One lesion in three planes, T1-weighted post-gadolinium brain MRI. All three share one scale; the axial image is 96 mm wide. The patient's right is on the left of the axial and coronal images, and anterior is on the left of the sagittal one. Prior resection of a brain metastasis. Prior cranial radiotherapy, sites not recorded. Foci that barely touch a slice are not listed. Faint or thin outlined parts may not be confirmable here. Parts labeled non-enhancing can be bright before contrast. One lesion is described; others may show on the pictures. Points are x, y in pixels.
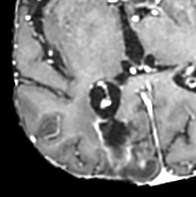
Axial: 28 × 15 mm in three parts, parts at (98, 121) and (110, 153) and (128, 153).
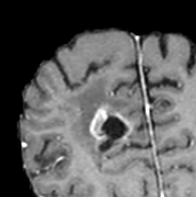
Coronal: 23 × 21 mm in two parts, parts at (100, 116) and (121, 117).
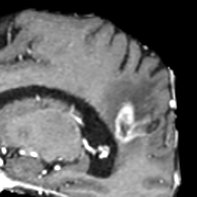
Sagittal: 22 × 17 mm, (126, 115).
- The images show enhancing tissue at the cavity margin in the right parietal lobe.
- It extends over 28 mm in the axial plane and 30 mm in height; volume 1.6 mL.